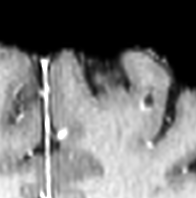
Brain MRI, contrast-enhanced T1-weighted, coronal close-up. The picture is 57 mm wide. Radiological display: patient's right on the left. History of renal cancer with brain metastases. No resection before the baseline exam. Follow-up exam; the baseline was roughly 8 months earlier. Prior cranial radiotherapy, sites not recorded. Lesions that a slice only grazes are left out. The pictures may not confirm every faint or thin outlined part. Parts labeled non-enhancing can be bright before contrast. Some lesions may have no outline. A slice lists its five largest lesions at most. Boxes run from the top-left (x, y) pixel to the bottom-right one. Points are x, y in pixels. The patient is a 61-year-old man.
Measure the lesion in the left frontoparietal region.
About 5 mm.
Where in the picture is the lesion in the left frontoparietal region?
Box (139, 96) to (150, 110).